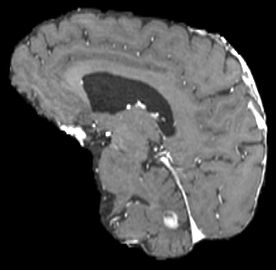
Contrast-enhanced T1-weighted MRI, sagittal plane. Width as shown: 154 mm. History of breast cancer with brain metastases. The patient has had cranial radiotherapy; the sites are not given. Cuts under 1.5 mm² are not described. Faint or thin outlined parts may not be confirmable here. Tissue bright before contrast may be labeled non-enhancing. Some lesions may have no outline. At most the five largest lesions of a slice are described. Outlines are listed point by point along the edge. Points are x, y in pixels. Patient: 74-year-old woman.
Findings: A metastasis in the left cerebellar hemisphere measures 12 × 10 mm. Location in the picture: outline 165,210 172,210 179,216 179,227 177,229 165,228 162,220 162,213.
Impression: Metastasis in the left cerebellar hemisphere.